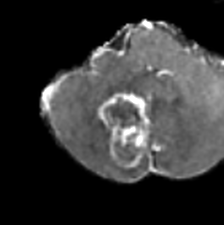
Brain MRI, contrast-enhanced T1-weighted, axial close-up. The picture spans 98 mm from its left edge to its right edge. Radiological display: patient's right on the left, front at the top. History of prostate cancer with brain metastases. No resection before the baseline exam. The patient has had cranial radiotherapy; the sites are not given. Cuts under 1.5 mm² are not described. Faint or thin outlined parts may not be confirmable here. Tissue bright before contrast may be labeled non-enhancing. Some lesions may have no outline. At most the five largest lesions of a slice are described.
There is a centrally non-enhancing metastasis in the right cerebellar hemisphere, measuring 35 × 24 mm. It is partly non-enhancing.